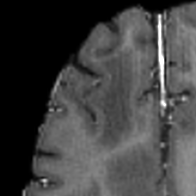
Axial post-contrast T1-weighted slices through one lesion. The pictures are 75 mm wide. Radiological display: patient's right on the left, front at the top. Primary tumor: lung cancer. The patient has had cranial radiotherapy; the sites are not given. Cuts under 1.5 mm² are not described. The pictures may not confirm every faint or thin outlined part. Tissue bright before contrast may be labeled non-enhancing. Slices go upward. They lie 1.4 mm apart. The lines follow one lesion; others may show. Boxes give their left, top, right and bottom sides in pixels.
Slice 1: the lesion has no outline here.
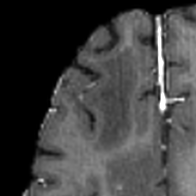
Slice 2: 3 mm, faint, box left=78, top=93, right=84, bottom=100.
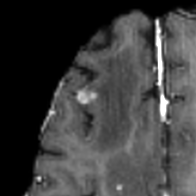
Slice 3: 9 × 6 mm, box left=74, top=91, right=98, bottom=105.
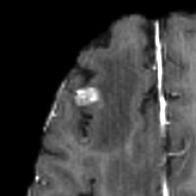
Slice 4: 11 × 8 mm, box left=74, top=86, right=100, bottom=106.
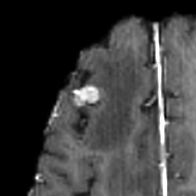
Slice 5: 11 × 9 mm, box left=73, top=85, right=100, bottom=106.
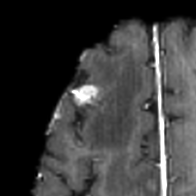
Slice 6: 11 × 9 mm, box left=73, top=85, right=100, bottom=106.
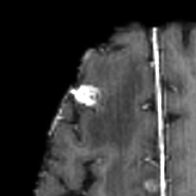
Slice 7: 11 × 9 mm, box left=73, top=85, right=100, bottom=106.
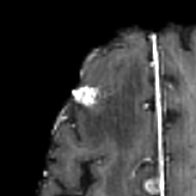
Slice 8: 11 × 9 mm, box left=73, top=85, right=100, bottom=106.
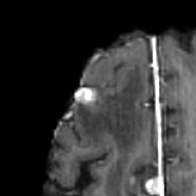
Slice 9: 9 × 8 mm, box left=74, top=87, right=98, bottom=105.
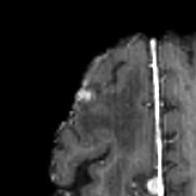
Slice 10: 5 × 3 mm, box left=84, top=93, right=97, bottom=100.
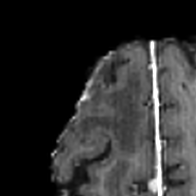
Slice 11: 3 mm, box left=85, top=95, right=91, bottom=100.
- There is an enhancing lesion in the right frontal lobe.
- Overall size: 11 × 9 mm axially, 14 mm craniocaudally; volume 0.61 mL.